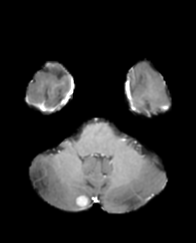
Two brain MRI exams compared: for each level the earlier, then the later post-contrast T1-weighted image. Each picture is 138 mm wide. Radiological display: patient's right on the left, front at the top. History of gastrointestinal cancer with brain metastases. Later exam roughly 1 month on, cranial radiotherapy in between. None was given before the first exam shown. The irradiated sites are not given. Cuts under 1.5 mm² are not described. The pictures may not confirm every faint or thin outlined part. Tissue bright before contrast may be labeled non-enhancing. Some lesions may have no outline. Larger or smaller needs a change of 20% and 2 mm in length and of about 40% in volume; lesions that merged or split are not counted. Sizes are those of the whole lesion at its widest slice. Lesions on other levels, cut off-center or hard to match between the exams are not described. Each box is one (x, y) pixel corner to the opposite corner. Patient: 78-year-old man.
Level 1, earlier: lesion in the right cerebellar hemisphere, 12 mm, box (76, 194) to (92, 209).
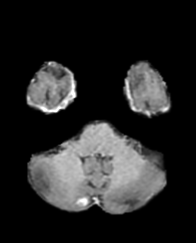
Level 1, later: the lesion in the right cerebellar hemisphere measures 12 mm against 12 mm before (volume 0.69 to 0.46 mL), box (75, 195) to (90, 208).
- Outlined metastases on the whole exam: one earlier, one now.
- Their total volume went from 0.69 to 0.46 mL.